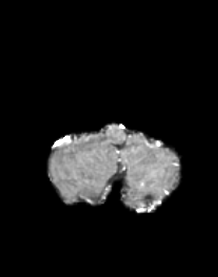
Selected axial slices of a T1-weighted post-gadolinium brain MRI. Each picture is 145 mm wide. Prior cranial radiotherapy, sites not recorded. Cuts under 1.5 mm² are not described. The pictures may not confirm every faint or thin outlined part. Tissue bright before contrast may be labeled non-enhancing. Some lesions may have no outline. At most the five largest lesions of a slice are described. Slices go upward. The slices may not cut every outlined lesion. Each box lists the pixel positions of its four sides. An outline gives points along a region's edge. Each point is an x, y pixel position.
Slice 1: Enhancing tissue at the cavity margin over the right cerebellar hemisphere, 2 mm, box left=83, top=196, right=85, bottom=199; surgical cavity in the right cerebellar hemisphere, 7 × 4 mm; box left=78, top=197, right=88, bottom=203.
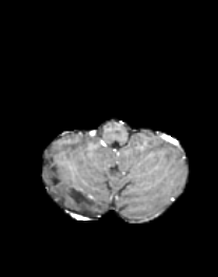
Slice 2: Enhancement along the surgical cavity over the right cerebellar hemisphere, 21 mm from end to end in two parts, parts at outline (67, 186) (81, 186) (86, 193) (81, 193) (79, 190) (76, 190) (73, 187) (66, 189) and box left=87, top=193, right=95, bottom=200; enhancing tissue at the cavity margin in the right cerebellar hemisphere, 5 × 2 mm, outline (69, 196) (74, 202) (73, 203) (67, 198); surgical cavity in the right cerebellar hemisphere, 20 × 9 mm; box left=68, top=187, right=95, bottom=207.
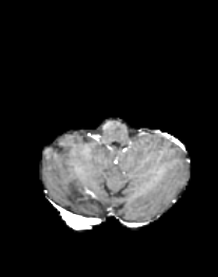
Slice 3: Enhancement along the surgical cavity over the right cerebellar hemisphere, 15 mm long and up to 4 mm thick, box left=77, top=186, right=98, bottom=200; surgical cavity in the right cerebellar hemisphere, 17 × 13 mm; parts at box left=66, top=179, right=84, bottom=204 and outline (87, 193) (90, 193) (93, 197) (95, 197) (96, 199) (99, 200) (104, 205) (103, 207) (104, 210) (101, 210) (101, 208) (98, 207) (98, 205) (94, 203) (93, 204) (87, 203) (79, 205) (78, 204) (79, 200) (86, 200) (87, 199) (87, 197) (86, 196).
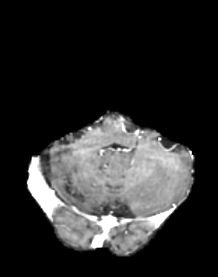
Slice 4: Poorly enhancing lesion in the right medial cerebellum, 3 mm, box left=94, top=183, right=97, bottom=187.
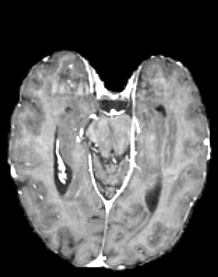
Slice 5: Enhancing nodule in the right temporal lobe, 4 mm, box left=68, top=63, right=73, bottom=68.
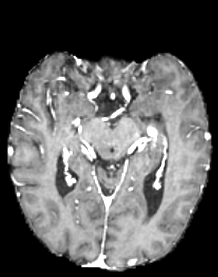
Slice 6: Metastasis in the left occipital lobe, 8 × 6 mm, box left=127, top=257, right=138, bottom=267.
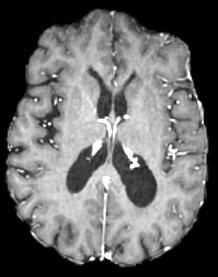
Slice 7: Enhancing nodule in the right parietal lobe, 3 mm, box left=32, top=214, right=36, bottom=218.
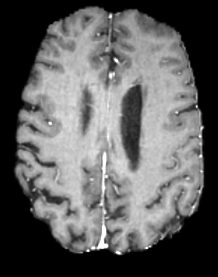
Slice 8: No lesion marked on this slice.
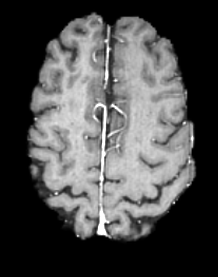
Slice 9: No metastasis is outlined at this level.
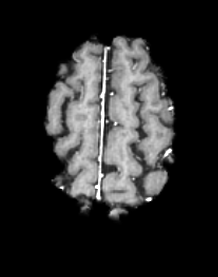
Slice 10: No lesion marked on this slice.
Four metastases are outlined on this exam, with a total volume of 0.16 mL. The largest by volume, 8 × 6 mm, is in the left occipital lobe. Three lie above the tentorium and one below it. Surgical cavity in the right cerebellar hemisphere, 30 × 15 mm, with 0.53 mL of enhancing tissue at its margin.